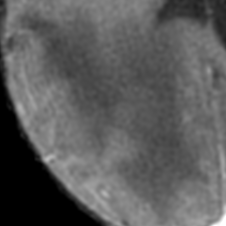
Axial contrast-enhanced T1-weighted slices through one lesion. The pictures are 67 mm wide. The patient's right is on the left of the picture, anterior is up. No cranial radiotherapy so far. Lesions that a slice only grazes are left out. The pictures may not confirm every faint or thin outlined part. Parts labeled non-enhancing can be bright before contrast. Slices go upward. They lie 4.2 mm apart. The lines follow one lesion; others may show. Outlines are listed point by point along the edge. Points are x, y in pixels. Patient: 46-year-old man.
Slice 1: the lesion has no outline here.
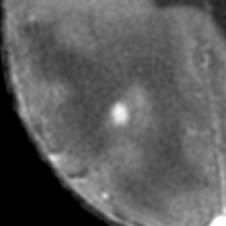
Slice 2: 15 × 11 mm, outline (133, 87) (141, 87) (149, 98) (148, 120) (140, 122) (134, 118) (127, 127) (111, 127) (108, 124) (111, 106).
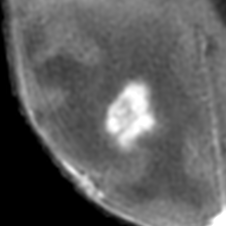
Slice 3: 22 × 17 mm, outline (128, 80) (148, 82) (153, 109) (161, 123) (157, 132) (139, 142) (138, 151) (121, 151) (110, 142) (103, 128) (106, 107).
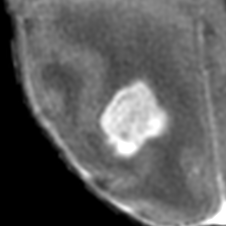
Slice 4: 26 × 21 mm, outline (132, 80) (146, 80) (153, 87) (170, 114) (170, 126) (137, 160) (116, 163) (96, 122) (115, 91).
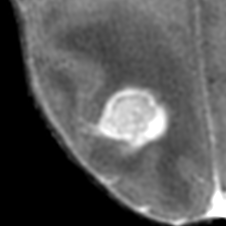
Slice 5: 25 × 22 mm, outline (125, 84) (152, 89) (170, 112) (165, 138) (148, 151) (128, 157) (119, 156) (113, 144) (86, 131) (98, 119) (111, 92).
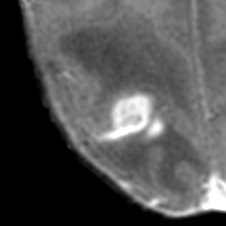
Slice 6: 21 × 17 mm, outline (126, 89) (143, 89) (153, 97) (156, 109) (165, 119) (164, 133) (151, 143) (137, 134) (110, 144) (99, 141) (96, 134) (110, 126) (111, 99).
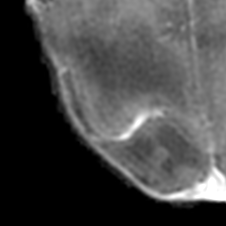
Slice 7: 17 × 6 mm, outline (152, 106) (161, 109) (163, 114) (153, 118) (131, 139) (119, 142) (114, 140) (114, 135) (134, 121) (141, 109).
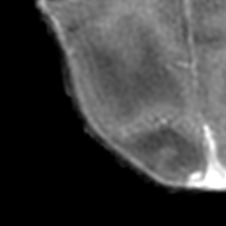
Slice 8: the lesion has no outline here.
- The images show an enhancing metastasis in the right frontoparietal region.
- Overall size: 26 × 21 mm axially, 26 mm craniocaudally; volume 5.5 mL.